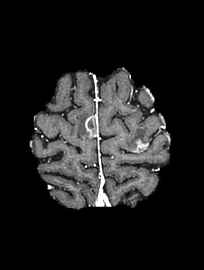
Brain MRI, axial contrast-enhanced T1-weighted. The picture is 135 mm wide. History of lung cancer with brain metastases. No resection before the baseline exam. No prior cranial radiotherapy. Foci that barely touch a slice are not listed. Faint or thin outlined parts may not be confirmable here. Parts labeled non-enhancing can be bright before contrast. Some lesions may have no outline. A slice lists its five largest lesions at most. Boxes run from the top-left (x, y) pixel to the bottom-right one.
This slice shows two metastases. A metastasis in the right frontoparietal region measures 15 × 9 mm. It is ring-enhancing. In the picture: box (85, 115) to (97, 137). There is an enhancing lesion in the left frontoparietal region, measuring 12 × 8 mm. Location in the picture: box (132, 140) to (149, 153).